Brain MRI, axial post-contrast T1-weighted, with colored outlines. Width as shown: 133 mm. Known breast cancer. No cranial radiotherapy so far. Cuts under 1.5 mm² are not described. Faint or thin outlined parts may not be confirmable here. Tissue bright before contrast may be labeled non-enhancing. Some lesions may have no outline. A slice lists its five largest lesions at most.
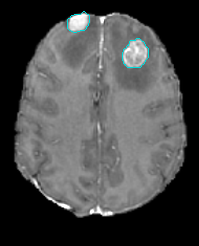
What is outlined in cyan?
In the right frontal lobe there is an enhancing metastasis, 17 × 13 mm. There is an enhancing metastasis in the left frontal lobe, measuring 20 × 17 mm.